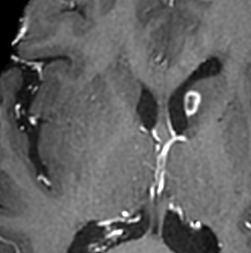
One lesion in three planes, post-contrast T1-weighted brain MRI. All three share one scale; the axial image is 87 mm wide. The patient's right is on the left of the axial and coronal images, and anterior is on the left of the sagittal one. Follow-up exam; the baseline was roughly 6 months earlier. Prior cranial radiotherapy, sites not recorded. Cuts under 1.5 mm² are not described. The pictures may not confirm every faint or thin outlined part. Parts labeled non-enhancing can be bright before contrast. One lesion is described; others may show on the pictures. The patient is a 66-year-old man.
Axial: 10 × 8 mm.
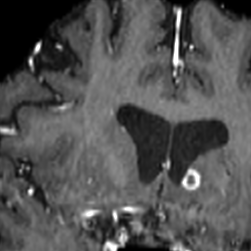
Coronal: 8 × 8 mm.
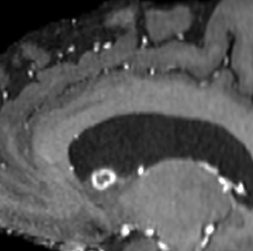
Sagittal: 10 × 8 mm.
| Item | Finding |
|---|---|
| Lesion | enhancing nodule in the left deep gray matter |
| Size | 10 × 8 mm axial, 8 mm high, 0.28 mL |
| Non-enhancing core | 9% |